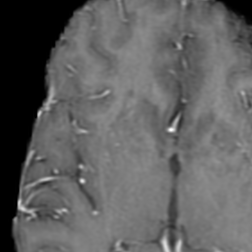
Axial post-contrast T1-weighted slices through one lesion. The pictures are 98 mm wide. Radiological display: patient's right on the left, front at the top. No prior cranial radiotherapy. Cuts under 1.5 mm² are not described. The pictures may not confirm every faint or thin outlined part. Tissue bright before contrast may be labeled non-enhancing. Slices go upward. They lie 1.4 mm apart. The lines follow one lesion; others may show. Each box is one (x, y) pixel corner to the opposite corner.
Slice 1: the lesion has no outline here.
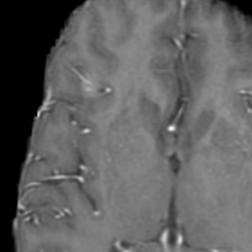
Slice 2: 10 × 6 mm in two parts, faint, parts at box (80, 82) to (96, 97) and box (84, 71) to (93, 80).
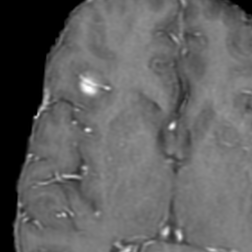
Slice 3: 11 × 9 mm in two parts, parts at box (78, 79) to (98, 97) and box (84, 71) to (100, 85).
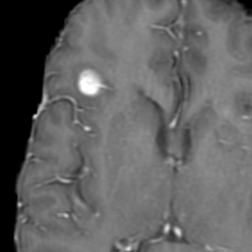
Slice 4: 12 × 10 mm, box (77, 69) to (102, 98).
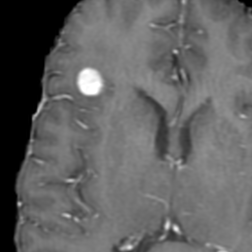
Slice 5: 14 × 12 mm, box (75, 66) to (106, 97).
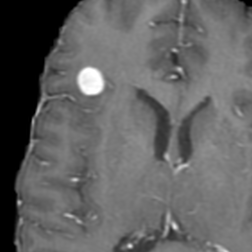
Slice 6: 13 × 12 mm, box (75, 66) to (106, 97).
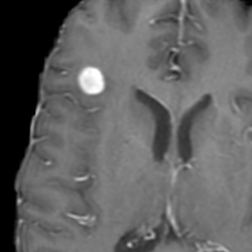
Slice 7: 14 × 12 mm, box (77, 64) to (106, 97).
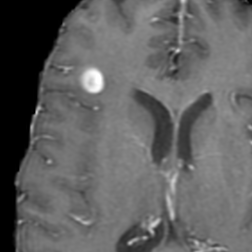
Slice 8: 13 × 11 mm, box (78, 64) to (106, 95).
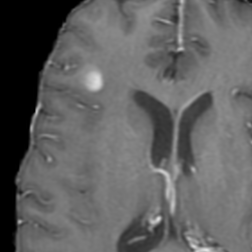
Slice 9: 11 × 10 mm, box (80, 66) to (106, 93).
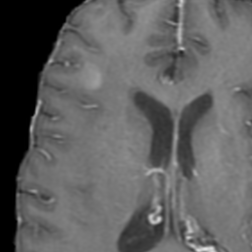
Slice 10: 8 × 7 mm, faint, box (84, 69) to (102, 90).
There is an enhancing lesion in the right frontal lobe. Overall size: 14 × 12 mm axially, 12 mm craniocaudally; volume 1.0 mL. About 5% of the lesion does not enhance.